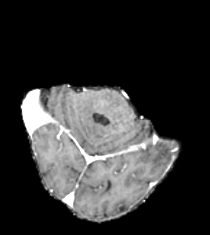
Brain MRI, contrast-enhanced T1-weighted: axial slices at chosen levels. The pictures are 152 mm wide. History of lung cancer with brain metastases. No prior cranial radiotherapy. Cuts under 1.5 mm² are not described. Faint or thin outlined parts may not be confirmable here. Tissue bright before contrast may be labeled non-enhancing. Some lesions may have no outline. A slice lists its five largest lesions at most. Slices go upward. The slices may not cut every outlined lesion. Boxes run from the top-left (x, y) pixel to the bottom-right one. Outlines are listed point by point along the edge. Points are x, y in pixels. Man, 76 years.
Slice 1: No metastasis is outlined at this level.
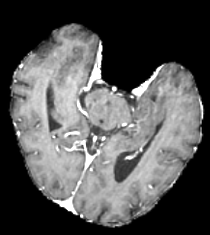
Slice 2: No metastasis is outlined at this level.
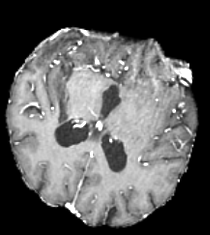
Slice 3: Enhancing tissue at the cavity margin in the right cerebral hemisphere, 11 × 5 mm in two parts, parts at outline 60,56 64,56 65,62 66,63 68,63 67,66 65,66 65,64 63,62 62,62 62,60 60,59 and outline 70,62 72,63 72,65 70,65; surgical cavity in the right cerebral hemisphere, 17 × 12 mm; outline 64,53 70,56 76,67 72,70 71,75 62,75 60,62 55,61 55,58 60,56 62,61 64,62 65,60 62,55.
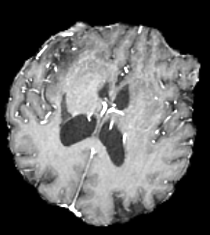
Slice 4: Enhancing tissue at the cavity margin in the right cerebral hemisphere, 5 mm, box (54, 53) to (60, 56); surgical cavity in the right cerebral hemisphere, 21 × 13 mm; outline 55,42 59,42 60,45 54,53 54,55 59,56 60,54 58,52 65,53 65,61 68,63 66,69 58,69 54,63 48,61 48,50.
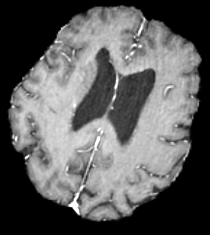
Slice 5: No metastasis recorded here.
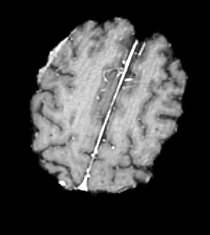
Slice 6: No metastasis is outlined at this level.
- Surgical cavity in the right cerebral hemisphere, 21 × 13 mm, with 0.14 mL of enhancing tissue at its margin.